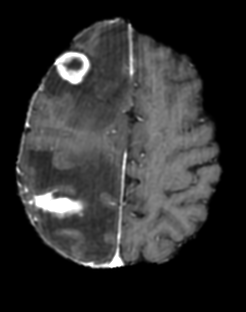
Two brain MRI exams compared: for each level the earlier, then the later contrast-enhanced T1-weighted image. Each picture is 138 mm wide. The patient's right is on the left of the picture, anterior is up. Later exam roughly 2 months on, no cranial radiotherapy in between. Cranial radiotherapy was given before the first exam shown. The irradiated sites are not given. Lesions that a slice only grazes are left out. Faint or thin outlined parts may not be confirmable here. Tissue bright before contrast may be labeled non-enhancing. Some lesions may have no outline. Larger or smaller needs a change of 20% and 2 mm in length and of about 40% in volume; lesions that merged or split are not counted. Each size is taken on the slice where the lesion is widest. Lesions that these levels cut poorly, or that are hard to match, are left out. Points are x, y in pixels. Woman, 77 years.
Level 1, earlier: lesion in the right frontal lobe, 23 mm, (73, 67).
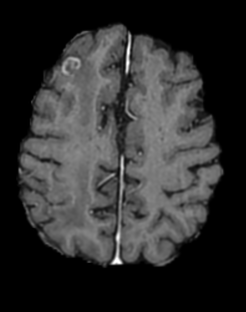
Level 1, later: the lesion in the right frontal lobe decreased from 23 to 13 mm (volume 4.5 to 0.61 mL), (71, 64).
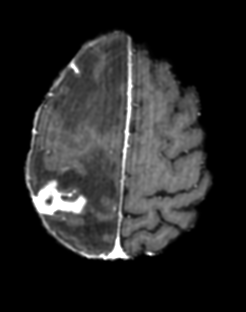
Level 2, earlier: lesion in the right parietal lobe, 30 mm, (49, 199).
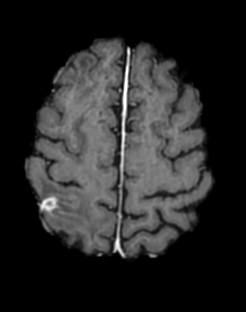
Level 2, later: the lesion in the right parietal lobe is smaller: 12 mm, previously 30 mm (volume 5.3 to 0.47 mL), (49, 204).
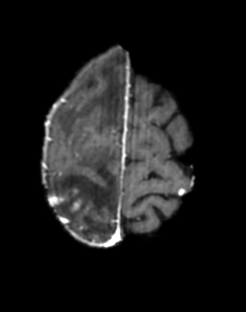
Level 3, earlier: lesion at the surface of the left frontoparietal region, 6 mm, (180, 192).
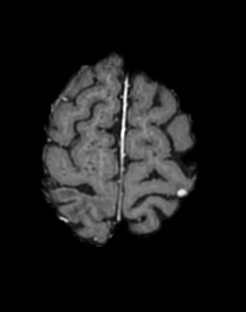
Level 3, later: the lesion at the surface of the left frontoparietal region measures 6 mm, previously 6 mm (volume 0.05 to 0.08 mL), (180, 193).
Outlined metastases on the whole exam: three earlier, three now. Their volume is 1.2 mL, previously 9.9 mL. Among the lesions described: two smaller.